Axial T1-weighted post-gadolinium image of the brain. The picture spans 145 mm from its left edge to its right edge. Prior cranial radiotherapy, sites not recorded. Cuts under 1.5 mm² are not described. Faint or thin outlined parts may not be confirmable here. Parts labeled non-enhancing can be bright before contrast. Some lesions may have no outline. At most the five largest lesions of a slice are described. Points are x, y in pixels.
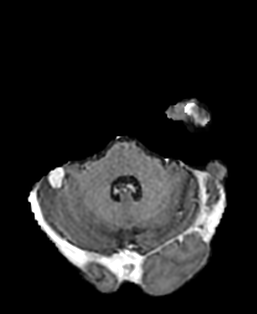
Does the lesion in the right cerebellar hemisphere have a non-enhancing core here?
No non-enhancing core is outlined in it.
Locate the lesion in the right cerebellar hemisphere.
(55, 178).